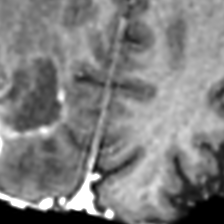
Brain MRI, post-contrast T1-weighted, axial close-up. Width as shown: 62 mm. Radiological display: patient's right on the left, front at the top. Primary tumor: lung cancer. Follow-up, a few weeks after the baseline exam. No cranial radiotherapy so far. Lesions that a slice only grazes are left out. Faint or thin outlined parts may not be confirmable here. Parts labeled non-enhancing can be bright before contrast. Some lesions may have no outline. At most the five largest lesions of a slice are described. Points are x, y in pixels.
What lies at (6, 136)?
In the right parietal lobe there is enhancing tissue at the cavity margin, 15 × 8 mm in two parts in the part shown.